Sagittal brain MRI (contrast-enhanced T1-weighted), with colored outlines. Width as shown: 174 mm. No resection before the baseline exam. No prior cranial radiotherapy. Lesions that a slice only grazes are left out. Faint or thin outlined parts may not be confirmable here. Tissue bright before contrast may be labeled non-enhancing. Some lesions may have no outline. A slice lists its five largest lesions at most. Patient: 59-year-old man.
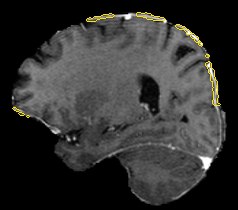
Yellow: tumor.
Three lesions are outlined on this slice. Over the right frontal region there is a sheet-like enhancing lesion, 13 mm from end to end in two parts. A thin, surface-based enhancing metastasis, 20 mm long and up to 3 mm thick, lies over the right frontal region. A sheet-like enhancing lesion over the right frontoparietal region measures 90 mm from end to end in four parts.